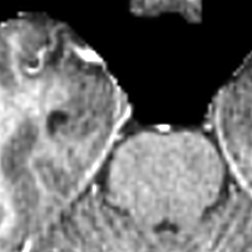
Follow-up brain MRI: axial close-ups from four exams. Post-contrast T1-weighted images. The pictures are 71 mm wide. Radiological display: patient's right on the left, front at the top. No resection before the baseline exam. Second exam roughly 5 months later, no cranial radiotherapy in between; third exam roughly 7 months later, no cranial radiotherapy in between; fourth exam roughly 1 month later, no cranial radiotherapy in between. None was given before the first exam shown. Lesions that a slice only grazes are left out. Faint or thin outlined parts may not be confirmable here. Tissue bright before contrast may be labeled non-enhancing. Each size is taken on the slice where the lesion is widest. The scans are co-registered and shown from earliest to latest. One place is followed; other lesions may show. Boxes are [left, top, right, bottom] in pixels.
First exam: no lesion outlined at this place.
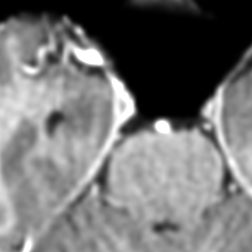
Second exam: no lesion outlined at this place.
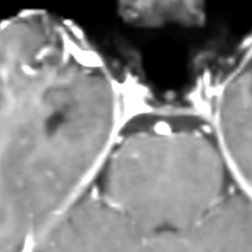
Third exam: 3 mm, 0.007 mL, faint, box [134, 150, 140, 157].
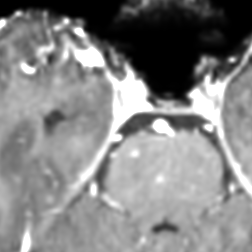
Fourth exam: 3 mm, 0.009 mL, box [132, 150, 140, 157].
- A lesion in the right side of the brainstem is followed.
- On the second exam, it has no outline yet.
- On the third exam, it has newly appeared (3 mm).
- On the fourth exam, it measures 3 mm, previously 3 mm (volume 0.007 to 0.009 mL).